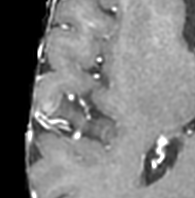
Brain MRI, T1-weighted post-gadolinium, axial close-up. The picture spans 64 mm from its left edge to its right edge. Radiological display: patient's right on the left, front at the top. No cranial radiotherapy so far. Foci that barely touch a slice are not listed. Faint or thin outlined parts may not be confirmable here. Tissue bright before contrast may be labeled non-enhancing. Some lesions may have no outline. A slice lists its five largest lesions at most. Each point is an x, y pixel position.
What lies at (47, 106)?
There is a metastasis in the right temporoparietal region, measuring 4 mm.
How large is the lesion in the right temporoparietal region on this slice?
About 4 mm.